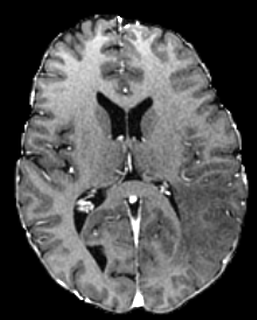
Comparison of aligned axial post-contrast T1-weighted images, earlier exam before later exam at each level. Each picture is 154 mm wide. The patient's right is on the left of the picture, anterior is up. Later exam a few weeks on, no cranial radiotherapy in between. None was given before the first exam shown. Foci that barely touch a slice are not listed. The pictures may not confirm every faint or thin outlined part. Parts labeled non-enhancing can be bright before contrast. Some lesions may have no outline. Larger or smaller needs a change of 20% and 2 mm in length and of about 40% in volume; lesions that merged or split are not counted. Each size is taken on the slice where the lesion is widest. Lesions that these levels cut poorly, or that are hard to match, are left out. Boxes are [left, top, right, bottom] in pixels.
Level 1, earlier: no lesion outlined.
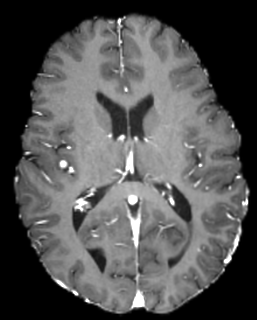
Level 1, later: the lesion in the right cerebral hemisphere is new, measuring 6 mm, box [58, 160, 67, 168].
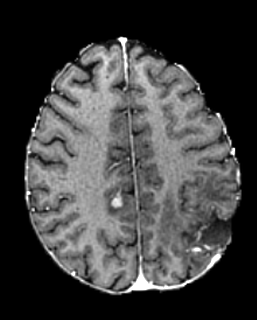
Level 2, earlier: lesion in the right frontoparietal region, 13 mm.
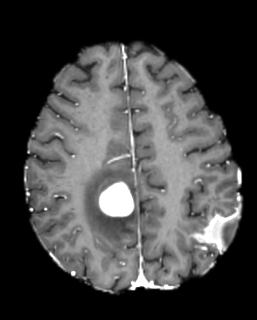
Level 2, later: the lesion in the right frontoparietal region is larger: 24 mm, previously 13 mm (volume 0.54 to 6.0 mL).
Findings: Among the lesions described: one larger and one new.
Impression: New and larger lesions.